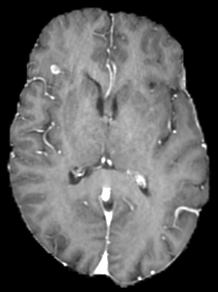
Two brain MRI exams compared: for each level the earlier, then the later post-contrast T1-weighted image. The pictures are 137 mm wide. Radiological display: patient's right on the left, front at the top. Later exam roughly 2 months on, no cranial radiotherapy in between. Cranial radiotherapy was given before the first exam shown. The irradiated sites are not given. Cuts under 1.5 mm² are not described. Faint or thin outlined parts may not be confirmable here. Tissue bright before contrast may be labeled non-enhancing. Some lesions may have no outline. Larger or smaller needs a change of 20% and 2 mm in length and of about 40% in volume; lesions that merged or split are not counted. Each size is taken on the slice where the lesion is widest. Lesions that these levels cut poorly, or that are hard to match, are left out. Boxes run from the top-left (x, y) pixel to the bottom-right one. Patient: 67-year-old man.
Level 1, earlier: lesion in the right frontal lobe, 9 mm, box (49, 63) to (61, 75).
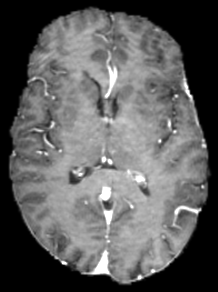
Level 1, later: the lesion in the right frontal lobe has no outline now; it measured 9 mm.
Findings: Outlined metastases on the whole exam: one earlier, none now. Their volume is 0 mL, previously 0.21 mL. Among the lesions described: one no longer outlined.
Impression: Lesion in the right frontal lobe: no longer outlined.